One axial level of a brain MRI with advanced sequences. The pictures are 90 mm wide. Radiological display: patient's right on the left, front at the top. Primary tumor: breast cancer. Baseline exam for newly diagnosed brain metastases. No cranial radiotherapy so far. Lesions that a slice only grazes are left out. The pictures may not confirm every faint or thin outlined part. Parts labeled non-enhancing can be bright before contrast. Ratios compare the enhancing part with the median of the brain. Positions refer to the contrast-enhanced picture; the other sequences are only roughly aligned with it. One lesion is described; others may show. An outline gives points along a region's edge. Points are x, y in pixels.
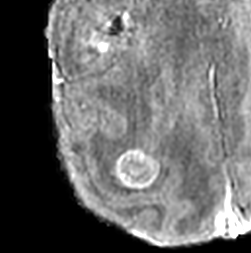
T1-weighted post-gadolinium image.
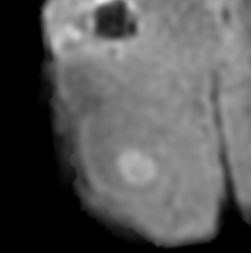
Diffusion-weighted image.
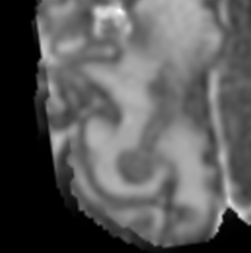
ADC map.
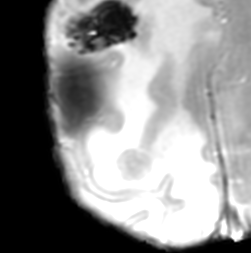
Susceptibility-weighted image.
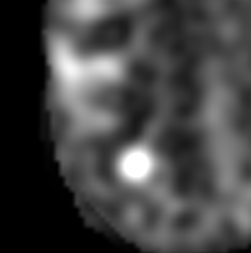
Arterial spin labeling perfusion image.
An enhancing metastasis in the right frontoparietal region measures 18 × 16 mm. Location in the picture: outline 129,148 144,148 160,161 160,181 148,191 123,187 111,173 117,156. The ADC of the enhancing part is about 1.4 times that of brain. There is no marked susceptibility signal loss in it. The ASL signal of the enhancing part is about 2.4 times that of brain.